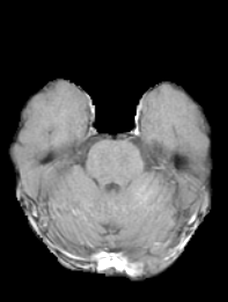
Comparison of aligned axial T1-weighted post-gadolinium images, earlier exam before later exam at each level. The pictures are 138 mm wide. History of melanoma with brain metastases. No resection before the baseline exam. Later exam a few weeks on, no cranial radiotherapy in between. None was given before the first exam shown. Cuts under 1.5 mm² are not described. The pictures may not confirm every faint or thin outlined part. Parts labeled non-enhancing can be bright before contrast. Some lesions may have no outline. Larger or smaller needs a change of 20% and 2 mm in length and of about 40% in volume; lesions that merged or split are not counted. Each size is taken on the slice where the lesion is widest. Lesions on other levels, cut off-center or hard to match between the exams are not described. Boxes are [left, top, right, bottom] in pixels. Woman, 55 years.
Level 1, earlier: no lesion outlined.
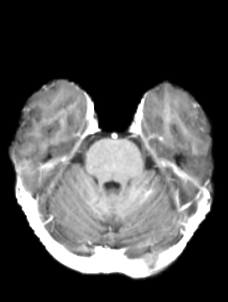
Level 1, later: the lesion in the left temporal lobe was not there before and measures 4 mm, box [199, 125, 205, 131].
Findings: Outlined metastases on the whole exam: none earlier, one now. Their total volume went from 0 to 0.03 mL. Among the lesions described: one new.
Impression: New lesion in the left temporal lobe.